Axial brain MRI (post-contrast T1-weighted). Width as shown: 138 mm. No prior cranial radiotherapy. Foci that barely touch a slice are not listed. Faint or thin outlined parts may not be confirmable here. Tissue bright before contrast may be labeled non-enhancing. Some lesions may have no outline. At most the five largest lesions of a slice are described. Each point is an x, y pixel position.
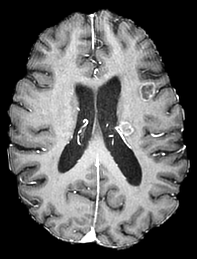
A metastatic lesion, 12 × 11 mm, lies in the left subinsular region. It has a non-enhancing center. Location in the picture: (125, 128). There is a faint lesion in the left frontal lobe, measuring 16 × 12 mm. Position: (147, 90).